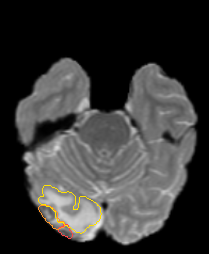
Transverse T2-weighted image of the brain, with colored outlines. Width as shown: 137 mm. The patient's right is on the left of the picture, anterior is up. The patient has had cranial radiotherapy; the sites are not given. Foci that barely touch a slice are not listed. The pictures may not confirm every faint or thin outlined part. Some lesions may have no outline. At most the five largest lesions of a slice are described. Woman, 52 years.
Red: tumor; orange: surgical cavity; yellow: T2-bright signal (edema or treatment change).
Findings: Postoperative cavity near the tentorium on the right, 21 × 10 mm. T2/FLAIR-bright signal of 42 × 23 mm, edema or treatment change, borders it. Outlined tumor tissue, 10 × 7 mm, lies on the right. The bright signal around the cavity reaches it.